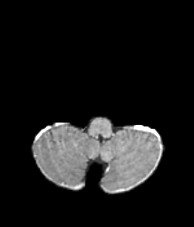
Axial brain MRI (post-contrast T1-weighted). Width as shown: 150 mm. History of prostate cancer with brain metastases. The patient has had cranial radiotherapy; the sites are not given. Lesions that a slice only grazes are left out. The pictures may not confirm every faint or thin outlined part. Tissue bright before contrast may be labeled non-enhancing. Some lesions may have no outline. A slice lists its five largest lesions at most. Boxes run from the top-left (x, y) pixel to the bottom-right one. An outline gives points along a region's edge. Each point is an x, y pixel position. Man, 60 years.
This slice shows two metastases. Over the right cerebellar hemisphere there is a plaque-like enhancing deposit, 41 mm from end to end in four parts. Position: largest parts at box (36, 163) to (42, 169) and box (46, 176) to (52, 181) and outline 81,181 85,181 85,185 79,188 78,190 72,190 71,188 67,188 66,187 63,187 58,184 67,184 70,186 74,187 76,185 78,185. There is a plaque-like enhancing deposit over the left cerebellar hemisphere, measuring 59 mm long and up to 5 mm thick. In the picture: outline 157,139 161,139 161,144 163,145 163,152 161,153 161,158 158,166 145,181 141,182 136,187 128,191 122,191 121,193 110,194 106,193 103,190 103,188 109,188 112,190 113,188 123,187 126,188 130,186 131,182 136,181 141,176 146,175 157,162 157,157 159,156 160,153.